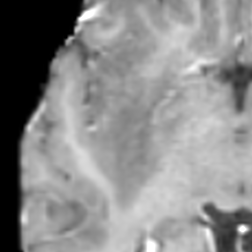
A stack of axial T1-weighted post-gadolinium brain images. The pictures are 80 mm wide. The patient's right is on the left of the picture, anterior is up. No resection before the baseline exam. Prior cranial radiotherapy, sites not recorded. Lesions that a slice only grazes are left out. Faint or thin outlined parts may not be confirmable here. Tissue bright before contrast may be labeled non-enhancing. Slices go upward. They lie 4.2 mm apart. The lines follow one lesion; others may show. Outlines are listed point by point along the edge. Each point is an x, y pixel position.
Slice 1: the lesion has no outline here.
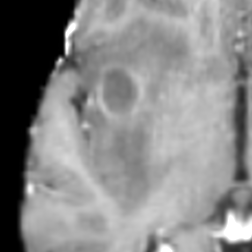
Slice 2: 20 × 17 mm, with a non-enhancing core, outline 106,68 134,68 147,84 147,102 133,125 113,125 96,102 96,87.
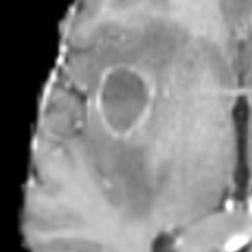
Slice 3: 27 × 22 mm, with a non-enhancing core, outline 114,65 141,65 156,75 154,117 140,148 112,140 94,107 101,74.
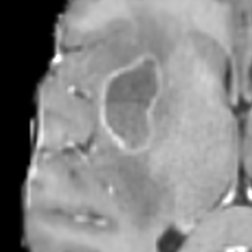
Slice 4: 34 × 22 mm, with a non-enhancing core, outline 140,54 156,55 163,70 160,135 153,149 126,156 101,127 101,85 110,70.
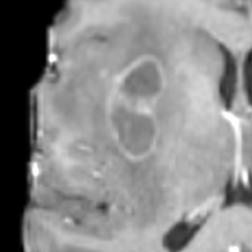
Slice 5: 35 × 21 mm, with a non-enhancing core, outline 140,54 156,55 165,71 165,91 156,107 160,146 153,156 129,163 105,126 105,97 112,77.
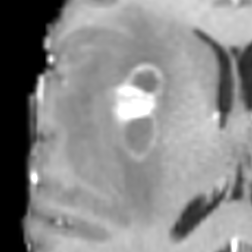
Slice 6: 32 × 19 mm, with a non-enhancing core, outline 141,61 160,68 165,83 156,116 160,135 154,150 136,163 118,146 105,91.
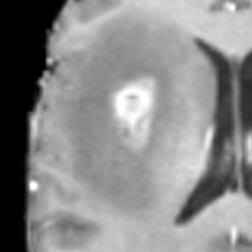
Slice 7: 27 × 16 mm, outline 135,74 155,74 160,81 154,126 149,131 147,148 139,156 121,147 120,138 127,131 112,124 109,112 112,86.
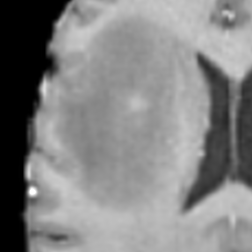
Slice 8: the lesion has no outline here.
- The images show a ring-enhancing metastasis in the right cerebral hemisphere.
- Overall size: 35 × 21 mm axially, 29 mm craniocaudally; volume 9.9 mL.
- About 44% of the lesion does not enhance.